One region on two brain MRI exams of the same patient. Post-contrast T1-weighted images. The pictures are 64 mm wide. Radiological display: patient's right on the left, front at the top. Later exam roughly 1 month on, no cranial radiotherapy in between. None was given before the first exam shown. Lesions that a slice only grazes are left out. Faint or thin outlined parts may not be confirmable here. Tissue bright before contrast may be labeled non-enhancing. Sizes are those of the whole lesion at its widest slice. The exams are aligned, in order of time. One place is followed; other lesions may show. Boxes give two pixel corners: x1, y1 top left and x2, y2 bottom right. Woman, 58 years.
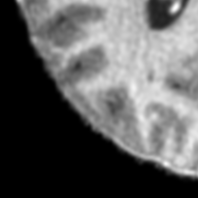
First exam: 3 mm, 0.008 mL, box x1=150 y1=114 x2=158 y2=121.
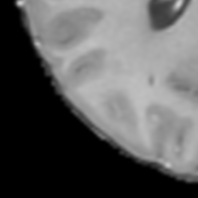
Second exam: 3 mm, 0.02 mL, faint, box x1=149 y1=113 x2=158 y2=121.
Target: a lesion in the right parieto-occipital region. On the second exam, it measures 3 mm, previously 3 mm (volume 0.008 to 0.02 mL).